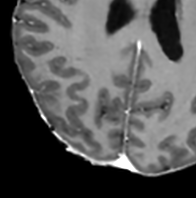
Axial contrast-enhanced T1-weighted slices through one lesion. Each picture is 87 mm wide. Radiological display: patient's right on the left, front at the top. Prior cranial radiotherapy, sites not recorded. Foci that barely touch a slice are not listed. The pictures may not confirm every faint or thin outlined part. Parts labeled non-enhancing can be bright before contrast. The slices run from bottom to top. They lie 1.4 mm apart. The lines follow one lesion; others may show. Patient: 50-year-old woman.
Slice 1: the lesion has no outline here.
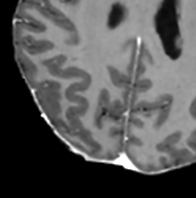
Slice 2: 4 mm.
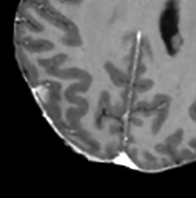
Slice 3: 9 × 9 mm.
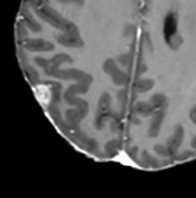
Slice 4: 11 × 9 mm.
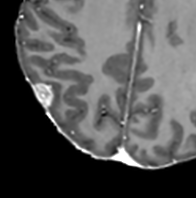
Slice 5: 13 × 9 mm.
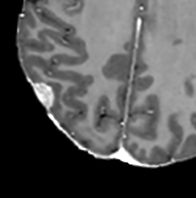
Slice 6: 17 × 8 mm.
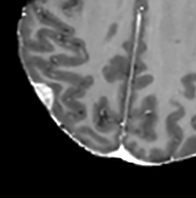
Slice 7: 16 × 7 mm.
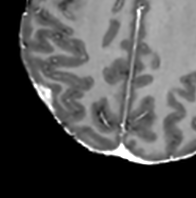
Slice 8: 12 × 6 mm.
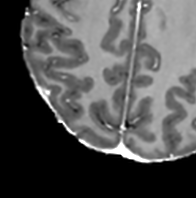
Slice 9: 6 × 5 mm.
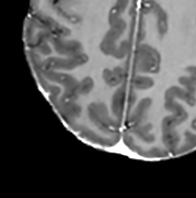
Slice 10: 6 × 2 mm.
The images show an enhancing metastasis in the right parieto-occipital region. It measures 17 × 8 mm in the axial plane and 12 mm in total height, with a volume of 0.59 mL.